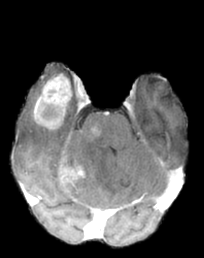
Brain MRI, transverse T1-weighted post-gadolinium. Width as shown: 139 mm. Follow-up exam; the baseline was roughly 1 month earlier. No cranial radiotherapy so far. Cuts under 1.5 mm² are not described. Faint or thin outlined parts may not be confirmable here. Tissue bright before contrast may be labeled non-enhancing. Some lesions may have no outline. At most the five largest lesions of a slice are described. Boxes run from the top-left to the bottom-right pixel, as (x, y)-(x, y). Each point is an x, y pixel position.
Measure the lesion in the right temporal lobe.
About 40 × 23 mm.
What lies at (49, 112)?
In the right temporal lobe there is a metastatic lesion, 40 × 23 mm. It has a part labeled non-enhancing.
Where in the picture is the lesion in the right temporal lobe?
Box (33, 73)-(73, 130).